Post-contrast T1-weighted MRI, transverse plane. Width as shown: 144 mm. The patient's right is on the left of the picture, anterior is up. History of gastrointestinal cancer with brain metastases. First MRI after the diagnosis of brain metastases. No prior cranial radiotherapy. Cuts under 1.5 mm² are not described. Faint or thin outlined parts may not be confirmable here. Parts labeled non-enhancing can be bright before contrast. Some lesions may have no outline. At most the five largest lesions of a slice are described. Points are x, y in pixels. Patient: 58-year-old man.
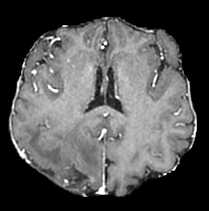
- There is a surgical cavity in the right frontoparietal region, 17 × 15 mm on this slice. Position: (75, 177).
- Enhancement along the surgical cavity, 11 × 7 mm in two parts, lies in the right frontoparietal region. Location in the picture: parts at (84, 180) and (91, 179).